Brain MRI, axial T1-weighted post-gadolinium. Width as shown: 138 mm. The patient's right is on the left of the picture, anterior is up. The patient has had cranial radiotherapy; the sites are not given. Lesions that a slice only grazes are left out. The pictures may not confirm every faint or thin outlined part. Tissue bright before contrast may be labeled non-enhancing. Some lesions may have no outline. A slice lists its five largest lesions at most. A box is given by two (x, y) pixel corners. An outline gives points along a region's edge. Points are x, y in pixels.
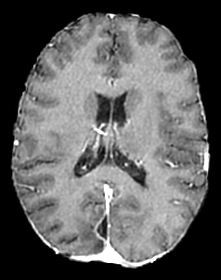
- There is a surgical cavity in the right parieto-occipital region, 15 × 7 mm on this slice. Position: box (97, 217)-(108, 241).
- There is enhancing tissue at the cavity margin in the right parieto-occipital region, measuring 12 mm long and up to 3 mm thick. Position: outline (99, 221) (101, 221) (100, 223) (100, 225) (97, 228) (97, 231) (102, 237) (102, 240) (100, 240) (97, 237) (96, 237) (96, 236) (93, 232) (93, 228) (94, 227) (94, 226) (95, 226).